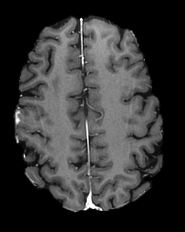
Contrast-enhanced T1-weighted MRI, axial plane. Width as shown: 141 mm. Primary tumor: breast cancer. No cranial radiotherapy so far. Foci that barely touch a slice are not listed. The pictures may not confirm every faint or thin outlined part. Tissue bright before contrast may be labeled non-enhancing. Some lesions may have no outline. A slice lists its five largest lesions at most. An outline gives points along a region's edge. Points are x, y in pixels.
Enhancement along the surgical cavity over the right frontoparietal region measures 9 × 5 mm. Position: outline (16, 112) (20, 112) (18, 115) (18, 117) (20, 118) (20, 122) (17, 124) (15, 115).